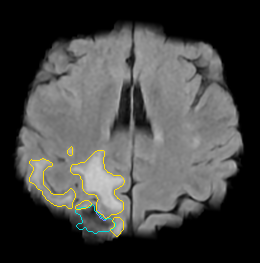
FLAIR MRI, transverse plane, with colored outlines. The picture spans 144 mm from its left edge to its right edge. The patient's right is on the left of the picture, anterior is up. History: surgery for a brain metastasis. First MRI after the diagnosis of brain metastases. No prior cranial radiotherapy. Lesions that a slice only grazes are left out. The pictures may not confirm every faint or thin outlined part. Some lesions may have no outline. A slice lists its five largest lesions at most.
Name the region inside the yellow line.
Edema, covering 8.1 cm² of this slice.
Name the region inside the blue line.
There is outlined tumor tissue in the right frontoparietal region, measuring 7 × 2 mm.
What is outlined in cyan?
Postoperative cavity in the right frontoparietal region, 23 × 15 mm.